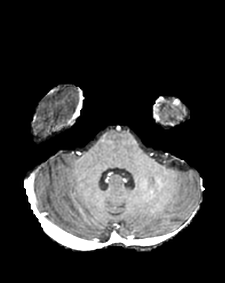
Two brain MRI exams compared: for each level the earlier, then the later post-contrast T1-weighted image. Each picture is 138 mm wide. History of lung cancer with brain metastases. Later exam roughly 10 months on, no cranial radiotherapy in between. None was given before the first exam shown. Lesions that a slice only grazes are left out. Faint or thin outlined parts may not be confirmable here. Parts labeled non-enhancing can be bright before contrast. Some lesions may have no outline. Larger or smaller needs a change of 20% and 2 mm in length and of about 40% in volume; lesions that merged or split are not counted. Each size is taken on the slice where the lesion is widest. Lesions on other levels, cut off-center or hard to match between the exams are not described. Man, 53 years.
Level 1, earlier: no lesion outlined.
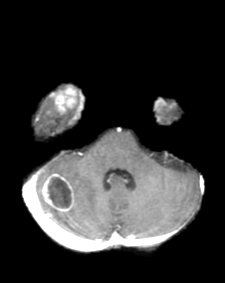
Level 1, later: the lesion near the tentorium on the right is new, measuring 25 mm; the lesion in the right temporal lobe is new, measuring 22 mm; the lesion in the right posterior fossa is new, measuring 8 mm.
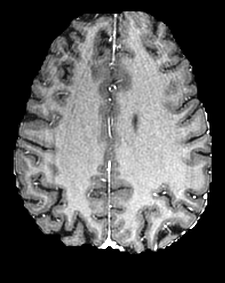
Level 2, earlier: no lesion outlined.
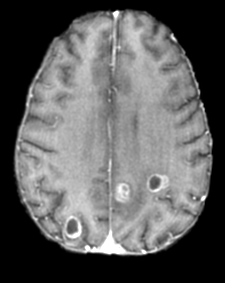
Level 2, later: the lesion in the left parietal lobe was not there before and measures 14 mm; the lesion in the right parietal lobe was not there before and measures 15 mm; the lesion in the left frontoparietal region is new, measuring 15 mm.
Findings: Among the lesions described: six new.
Impression: New lesions.